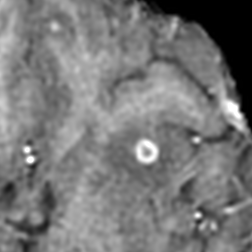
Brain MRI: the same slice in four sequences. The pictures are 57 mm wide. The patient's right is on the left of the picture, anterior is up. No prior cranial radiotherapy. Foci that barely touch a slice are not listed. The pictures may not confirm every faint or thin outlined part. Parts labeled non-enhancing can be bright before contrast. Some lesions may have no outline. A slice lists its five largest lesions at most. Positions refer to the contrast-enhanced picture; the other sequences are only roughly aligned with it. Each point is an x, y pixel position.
Contrast-enhanced T1-weighted image.
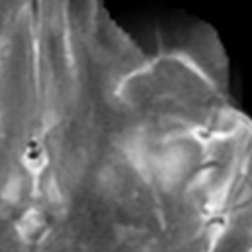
T2-weighted image.
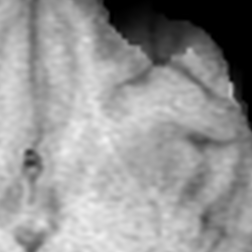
Unenhanced T1-weighted image.
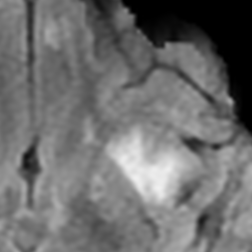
T2 FLAIR image.
Findings: An enhancing nodule, 7 × 7 mm, lies in the left subinsular region. Bright T2/FLAIR signal (edema or treatment change) of 18 × 13 mm surrounds it. In the picture: (146, 152).
Impression: Enhancing metastasis in the left subinsular region.